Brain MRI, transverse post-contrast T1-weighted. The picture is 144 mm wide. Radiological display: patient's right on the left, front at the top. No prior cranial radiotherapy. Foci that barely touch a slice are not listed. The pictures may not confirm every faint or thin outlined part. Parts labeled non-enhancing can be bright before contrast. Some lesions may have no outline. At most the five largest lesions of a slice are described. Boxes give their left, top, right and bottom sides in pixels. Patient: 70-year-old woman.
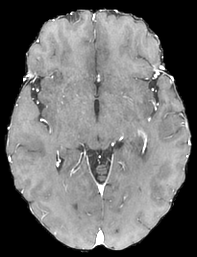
An enhancing metastasis, 2 mm, lies in the right occipital lobe. In the picture: box left=54, top=233, right=57, bottom=235.